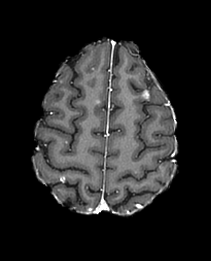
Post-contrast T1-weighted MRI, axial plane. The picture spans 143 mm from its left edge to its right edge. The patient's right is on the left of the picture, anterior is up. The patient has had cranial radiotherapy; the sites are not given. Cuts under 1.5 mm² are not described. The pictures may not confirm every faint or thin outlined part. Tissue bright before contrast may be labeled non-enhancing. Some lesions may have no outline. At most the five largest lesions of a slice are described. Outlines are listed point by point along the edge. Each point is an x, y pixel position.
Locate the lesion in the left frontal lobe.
Outline (144, 90) (148, 90) (150, 93) (150, 98) (148, 100) (145, 100) (141, 97).
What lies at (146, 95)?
A metastasis in the left frontal lobe measures 7 × 6 mm.